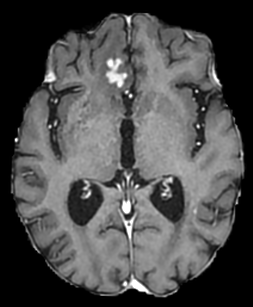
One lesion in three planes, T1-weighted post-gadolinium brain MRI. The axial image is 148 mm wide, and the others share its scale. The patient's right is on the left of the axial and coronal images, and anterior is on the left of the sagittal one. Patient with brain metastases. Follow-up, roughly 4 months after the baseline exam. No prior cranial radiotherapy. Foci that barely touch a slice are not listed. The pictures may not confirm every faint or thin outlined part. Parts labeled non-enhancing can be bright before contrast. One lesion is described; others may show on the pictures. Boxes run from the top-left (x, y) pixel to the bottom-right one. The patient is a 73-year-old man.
Axial: 19 × 13 mm, box (106, 57) to (128, 88).
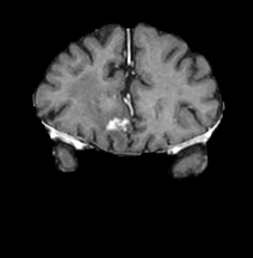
Coronal: 15 × 11 mm, box (106, 117) to (129, 132).
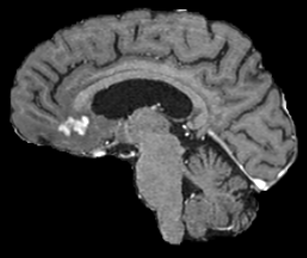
Sagittal: 20 × 14 mm, box (56, 116) to (89, 136).
Findings: The images show a metastasis in the right cerebral hemisphere. Overall size: 19 × 13 mm axially, 13 mm craniocaudally; volume 1.1 mL.